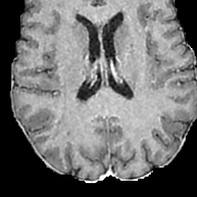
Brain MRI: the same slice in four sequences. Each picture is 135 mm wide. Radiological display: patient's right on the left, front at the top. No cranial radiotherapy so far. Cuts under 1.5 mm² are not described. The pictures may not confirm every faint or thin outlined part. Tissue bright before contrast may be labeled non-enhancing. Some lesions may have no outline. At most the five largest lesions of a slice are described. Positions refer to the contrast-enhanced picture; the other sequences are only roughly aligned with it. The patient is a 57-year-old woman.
Post-contrast T1-weighted image.
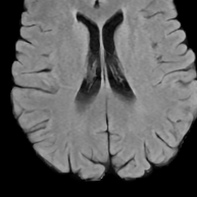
T2 FLAIR image.
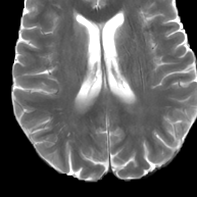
T2-weighted image.
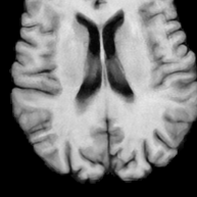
Pre-contrast T1-weighted image.
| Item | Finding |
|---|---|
| Lesion 1 | sheet-like enhancing lesion over the right cerebral hemisphere, 100 mm from end to end in five parts |
| Lesion 2 | thin, surface-based enhancing metastasis over the left cerebral hemisphere, 59 mm from end to end in three parts |
| Lesion 3 | sheet-like enhancing lesion over the left frontoparietal region, 20 mm from end to end in four parts in the part shown |